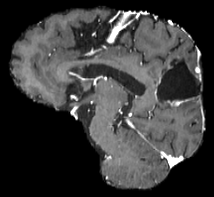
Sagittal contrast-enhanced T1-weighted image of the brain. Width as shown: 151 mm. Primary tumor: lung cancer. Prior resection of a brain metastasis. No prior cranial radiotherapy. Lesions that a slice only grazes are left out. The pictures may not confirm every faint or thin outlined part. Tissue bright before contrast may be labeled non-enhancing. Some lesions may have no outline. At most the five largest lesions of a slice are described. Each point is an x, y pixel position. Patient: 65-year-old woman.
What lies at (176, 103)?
There is enhancement along the surgical cavity in the right parieto-occipital region, measuring 27 × 12 mm in two parts.